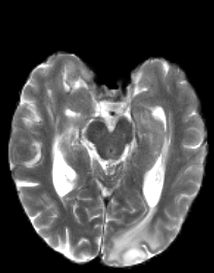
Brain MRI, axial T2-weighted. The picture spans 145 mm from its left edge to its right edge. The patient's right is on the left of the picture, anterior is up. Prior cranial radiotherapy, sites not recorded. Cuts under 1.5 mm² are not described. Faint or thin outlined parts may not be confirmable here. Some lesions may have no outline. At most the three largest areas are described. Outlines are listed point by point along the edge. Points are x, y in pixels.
A lesion of 12 × 9 mm in the left parieto-occipital region has surrounding bright signal, in keeping with edema, over 50 × 31 mm. Extent of the bright signal: outline 153,206 156,209 149,222 149,230 154,235 162,237 160,247 155,251 149,251 142,243 140,245 147,252 147,258 131,265 106,262 104,255 111,246 108,238 138,219 147,207, except outline 131,247 137,247 139,250 139,255 133,261 127,262 124,259 124,254 125,251. An area of bright signal 12 × 9 mm across, edema or treatment change, touches no outlined lesion on this slice. Extent of the bright signal: outline 67,59 74,59 76,62 76,70 73,75 67,75 66,72 68,70 66,69.